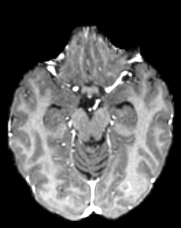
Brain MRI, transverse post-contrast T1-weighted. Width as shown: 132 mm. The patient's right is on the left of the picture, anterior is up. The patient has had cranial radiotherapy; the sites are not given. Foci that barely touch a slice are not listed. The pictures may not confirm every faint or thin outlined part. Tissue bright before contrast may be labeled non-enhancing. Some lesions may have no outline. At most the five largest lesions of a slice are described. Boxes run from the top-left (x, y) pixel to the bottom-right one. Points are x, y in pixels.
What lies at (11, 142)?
At the surface of the right temporal lobe there is an enhancing nodule, 3 mm.
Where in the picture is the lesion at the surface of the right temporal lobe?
Box (10, 141) to (13, 145).
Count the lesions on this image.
Two: 3 mm at the surface of the right temporal lobe and 10 × 9 mm near the tentorium on the left.